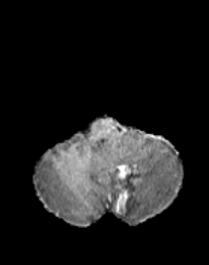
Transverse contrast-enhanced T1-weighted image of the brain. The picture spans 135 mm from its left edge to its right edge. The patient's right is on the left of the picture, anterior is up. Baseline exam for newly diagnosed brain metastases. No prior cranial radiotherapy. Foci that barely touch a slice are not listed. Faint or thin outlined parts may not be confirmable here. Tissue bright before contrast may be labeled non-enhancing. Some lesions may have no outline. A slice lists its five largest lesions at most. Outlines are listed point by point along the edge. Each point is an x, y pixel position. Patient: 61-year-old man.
Postoperative cavity in the left cerebellar hemisphere, 36 × 15 mm. Position: outline 126,160 135,165 133,176 131,177 130,181 130,190 128,191 128,199 126,203 126,208 130,215 125,215 119,211 116,205 118,204 115,201 116,184 118,182 116,180 117,173 115,168.